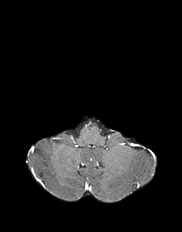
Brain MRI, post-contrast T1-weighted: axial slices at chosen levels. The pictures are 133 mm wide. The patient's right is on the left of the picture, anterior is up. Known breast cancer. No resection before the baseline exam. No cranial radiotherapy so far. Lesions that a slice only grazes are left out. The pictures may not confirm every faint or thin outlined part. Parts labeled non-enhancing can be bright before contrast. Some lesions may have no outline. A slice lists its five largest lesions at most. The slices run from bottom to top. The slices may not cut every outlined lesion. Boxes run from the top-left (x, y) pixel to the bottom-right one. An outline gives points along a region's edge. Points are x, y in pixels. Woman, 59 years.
Slice 1: No lesion marked on this slice.
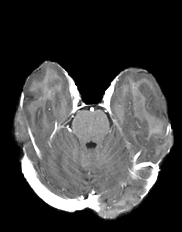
Slice 2: No metastasis recorded here.
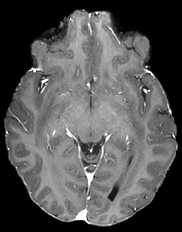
Slice 3: No lesion marked on this slice.
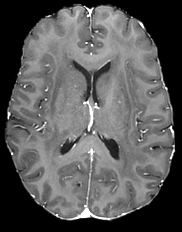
Slice 4: No metastasis recorded here.
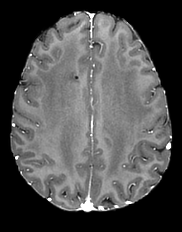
Slice 5: No metastasis recorded here.
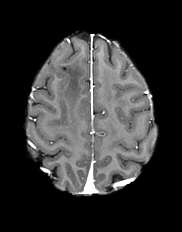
Slice 6: No metastasis recorded here.
Findings: No metastasis is outlined on this exam.